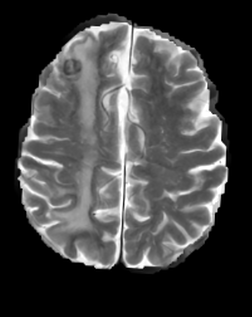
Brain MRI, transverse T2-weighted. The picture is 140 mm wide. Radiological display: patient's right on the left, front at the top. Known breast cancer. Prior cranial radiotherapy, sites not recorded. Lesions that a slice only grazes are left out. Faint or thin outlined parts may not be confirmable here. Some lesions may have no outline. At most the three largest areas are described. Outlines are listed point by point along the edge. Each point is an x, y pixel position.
Edema of 44 × 18 mm is seen at this level, with no outlined lesion in it. Extent of the bright signal: outline 88,35 92,37 89,47 97,53 99,82 93,110 84,113 80,107 83,101 80,90 69,73 77,69 80,62 69,50 74,41. An area of bright signal 34 × 23 mm across, edema or treatment change, touches no outlined lesion on this slice. Extent of the bright signal: outline 87,177 91,179 91,194 93,197 93,202 89,208 89,216 93,223 93,229 78,231 59,230 63,223 55,216 55,213 57,211 67,210 78,202 78,195 76,191 80,182. Edema of 6 × 4 mm is seen at this level, with no outlined lesion in it. Extent of the bright signal: outline 69,57 74,61 74,69 67,66.